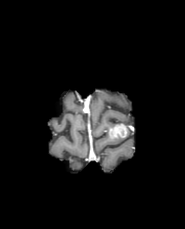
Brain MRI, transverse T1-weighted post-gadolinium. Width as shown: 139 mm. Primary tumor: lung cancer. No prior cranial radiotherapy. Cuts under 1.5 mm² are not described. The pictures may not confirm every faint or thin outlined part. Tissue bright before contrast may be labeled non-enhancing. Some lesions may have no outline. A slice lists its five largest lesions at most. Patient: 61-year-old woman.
There is a metastatic lesion in the left frontoparietal region, measuring 17 × 12 mm. A small part of it does not enhance.